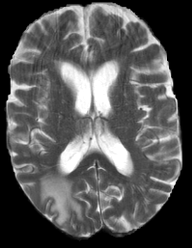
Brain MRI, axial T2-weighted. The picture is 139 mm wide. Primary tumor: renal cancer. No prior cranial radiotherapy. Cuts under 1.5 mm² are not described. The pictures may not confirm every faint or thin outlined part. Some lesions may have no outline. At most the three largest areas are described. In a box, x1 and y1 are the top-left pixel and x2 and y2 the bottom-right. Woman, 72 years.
Edema of 42 × 30 mm is seen at this level, with no outlined lesion in it. Extent of the bright signal: box x1=41 y1=174 x2=84 y2=226.